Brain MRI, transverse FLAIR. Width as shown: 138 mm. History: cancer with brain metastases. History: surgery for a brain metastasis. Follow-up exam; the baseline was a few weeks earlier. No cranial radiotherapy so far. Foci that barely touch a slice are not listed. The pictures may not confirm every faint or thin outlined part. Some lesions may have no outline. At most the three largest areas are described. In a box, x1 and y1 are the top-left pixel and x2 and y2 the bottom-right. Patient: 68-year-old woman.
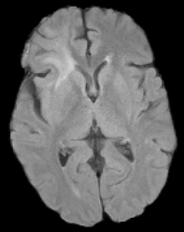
An area of bright signal 48 × 30 mm across, edema or treatment change, touches no outlined lesion on this slice. Extent of the bright signal: box x1=37 y1=27 x2=80 y2=90.